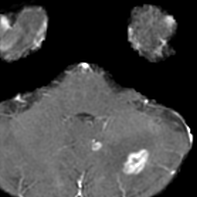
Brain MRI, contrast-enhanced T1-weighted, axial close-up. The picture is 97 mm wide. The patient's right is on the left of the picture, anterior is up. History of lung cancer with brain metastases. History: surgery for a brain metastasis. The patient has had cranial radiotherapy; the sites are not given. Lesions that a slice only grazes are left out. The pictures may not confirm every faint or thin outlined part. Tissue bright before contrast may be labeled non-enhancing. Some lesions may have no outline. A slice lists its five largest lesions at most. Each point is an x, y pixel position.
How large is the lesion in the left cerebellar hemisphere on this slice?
About 17 × 11 mm.
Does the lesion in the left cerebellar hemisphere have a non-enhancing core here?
Yes, a non-enhancing core is outlined in it.